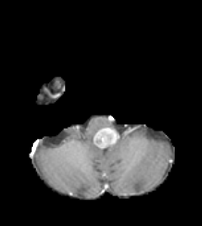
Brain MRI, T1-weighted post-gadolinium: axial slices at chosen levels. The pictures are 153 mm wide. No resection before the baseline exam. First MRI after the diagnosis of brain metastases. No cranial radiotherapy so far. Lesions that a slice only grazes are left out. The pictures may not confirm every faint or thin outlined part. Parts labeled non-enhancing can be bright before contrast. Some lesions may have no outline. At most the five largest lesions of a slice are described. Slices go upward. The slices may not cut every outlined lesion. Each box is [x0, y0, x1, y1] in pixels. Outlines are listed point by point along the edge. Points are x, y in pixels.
Slice 1: Enhancing metastasis in the posterior fossa, near the midline, 21 × 16 mm, outline 106,127 110,127 119,133 119,139 114,145 102,150 94,145 93,138 100,129 104,129.
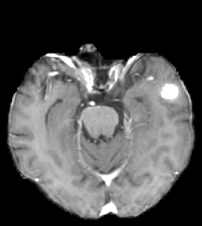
Slice 2: No lesion marked on this slice.
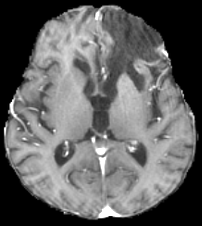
Slice 3: No metastasis recorded here.
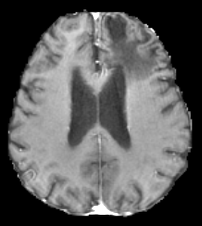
Slice 4: Sheet-like enhancing lesion over the left frontal region, 9 mm from end to end in two parts, parts at box [145, 24, 148, 28] and box [150, 28, 155, 32].
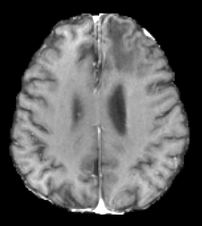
Slice 5: Faint lesion in the right frontal lobe, 3 mm, box [79, 113, 81, 117]; thin, surface-based enhancing metastasis over the left frontal region, 13 mm long and up to 3 mm thick, outline 143,28 154,37 155,41 149,37 145,36 142,32.
{"metastases": "3, total 4.1 mL", "largest by volume": "21 × 16 mm in the posterior fossa, near the midline"}